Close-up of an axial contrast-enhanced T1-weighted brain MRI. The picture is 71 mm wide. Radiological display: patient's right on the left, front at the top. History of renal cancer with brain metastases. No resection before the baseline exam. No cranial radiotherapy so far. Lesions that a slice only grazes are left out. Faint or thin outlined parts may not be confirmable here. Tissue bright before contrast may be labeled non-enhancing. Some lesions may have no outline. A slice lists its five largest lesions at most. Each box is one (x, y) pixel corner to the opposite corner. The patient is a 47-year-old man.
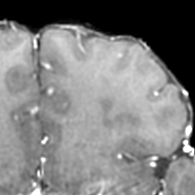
{"lesion 1": "faint lesion in the left frontal lobe, 2 mm; box (117, 53) to (122, 58)"}